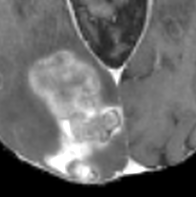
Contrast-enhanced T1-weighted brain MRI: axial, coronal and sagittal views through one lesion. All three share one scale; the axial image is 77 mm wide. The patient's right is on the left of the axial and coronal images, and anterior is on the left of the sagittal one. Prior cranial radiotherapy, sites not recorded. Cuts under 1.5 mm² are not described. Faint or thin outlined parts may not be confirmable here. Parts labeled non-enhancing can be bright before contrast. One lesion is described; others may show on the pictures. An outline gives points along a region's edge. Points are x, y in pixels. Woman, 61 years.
Axial: 52 × 37 mm, outline (58, 51) (92, 64) (105, 99) (121, 105) (125, 115) (121, 137) (90, 158) (100, 168) (100, 177) (91, 181) (59, 177) (43, 160) (57, 147) (57, 122) (28, 86) (28, 70).
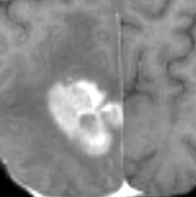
Coronal: 34 × 26 mm, outline (69, 76) (99, 80) (109, 96) (123, 102) (123, 130) (113, 134) (103, 157) (86, 157) (53, 122) (46, 93) (54, 84) (68, 83).
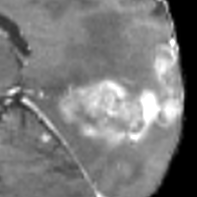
Sagittal: 51 × 34 mm, outline (160, 44) (171, 46) (177, 54) (177, 67) (168, 82) (177, 90) (184, 112) (179, 127) (161, 130) (156, 123) (144, 148) (132, 148) (132, 143) (127, 141) (122, 152) (110, 152) (99, 141) (83, 136) (74, 123) (66, 123) (58, 108) (59, 98) (67, 89) (80, 87) (88, 80) (131, 80) (135, 87) (124, 87) (132, 96) (139, 96) (142, 89) (159, 89) (153, 55).
The images show a lesion in the right parieto-occipital region. Overall size: 52 × 37 mm axially, 46 mm craniocaudally; volume 22 mL. The part labeled non-enhancing makes up 40% of its volume.